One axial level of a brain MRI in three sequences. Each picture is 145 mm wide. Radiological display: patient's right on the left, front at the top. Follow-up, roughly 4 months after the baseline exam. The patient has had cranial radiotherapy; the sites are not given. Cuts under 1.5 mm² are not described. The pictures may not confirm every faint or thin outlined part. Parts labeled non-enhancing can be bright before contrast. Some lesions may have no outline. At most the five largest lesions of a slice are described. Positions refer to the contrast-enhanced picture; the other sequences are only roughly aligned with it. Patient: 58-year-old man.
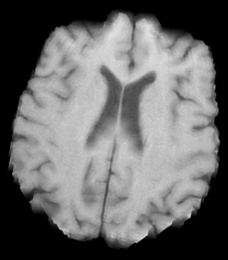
Pre-contrast T1-weighted image.
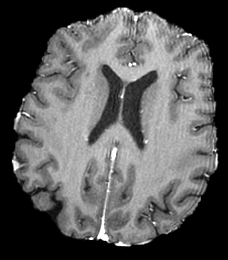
Contrast-enhanced T1-weighted image.
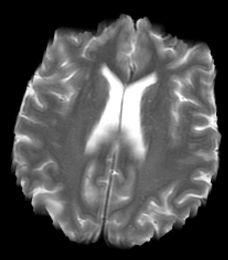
T2-weighted image.
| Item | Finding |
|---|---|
| Lesion 1 | metastasis at the surface of the right parietal region, 9 × 6 mm |